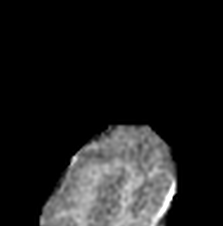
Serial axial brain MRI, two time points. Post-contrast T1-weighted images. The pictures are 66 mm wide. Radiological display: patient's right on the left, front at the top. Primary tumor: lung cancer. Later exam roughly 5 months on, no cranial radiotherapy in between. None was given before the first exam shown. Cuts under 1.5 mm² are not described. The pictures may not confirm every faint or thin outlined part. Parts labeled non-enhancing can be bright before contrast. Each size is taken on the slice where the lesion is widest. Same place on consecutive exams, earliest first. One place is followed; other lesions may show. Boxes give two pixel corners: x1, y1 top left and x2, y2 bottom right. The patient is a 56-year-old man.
First exam: no lesion outlined at this place.
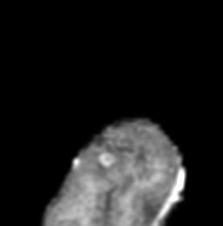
Second exam: 5 mm, 0.03 mL, box x1=101 y1=153 x2=115 y2=168.
Target: a metastasis in the right temporal lobe. On the second exam, it was not there before and measures 5 mm.